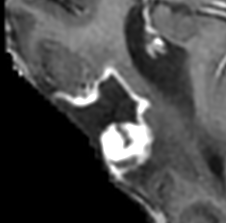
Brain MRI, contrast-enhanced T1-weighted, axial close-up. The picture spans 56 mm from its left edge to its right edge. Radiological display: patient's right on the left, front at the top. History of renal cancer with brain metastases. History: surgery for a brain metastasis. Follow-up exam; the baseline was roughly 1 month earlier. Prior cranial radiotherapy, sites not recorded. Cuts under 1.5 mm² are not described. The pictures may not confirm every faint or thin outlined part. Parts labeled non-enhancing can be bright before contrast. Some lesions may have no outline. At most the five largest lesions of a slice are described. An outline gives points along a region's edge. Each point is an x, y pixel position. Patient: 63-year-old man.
- A resection cavity of 20 × 16 mm lies in the right cerebral hemisphere. Position: outline 111,76 137,104 137,122 109,125 96,139 59,106 58,99 70,100 75,106 95,103 101,84.
- In the right cerebral hemisphere there is enhancing tissue at the cavity margin, 28 × 23 mm. Position: outline 107,64 117,67 138,93 145,95 149,103 146,121 154,135 146,162 126,171 121,177 115,176 103,161 98,135 109,124 134,123 137,120 137,106 129,100 128,94 110,77 102,84 98,102 89,106 73,106 70,101 56,97 57,92 72,96 79,94.